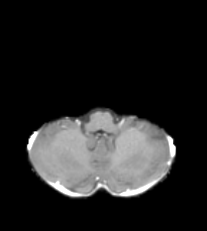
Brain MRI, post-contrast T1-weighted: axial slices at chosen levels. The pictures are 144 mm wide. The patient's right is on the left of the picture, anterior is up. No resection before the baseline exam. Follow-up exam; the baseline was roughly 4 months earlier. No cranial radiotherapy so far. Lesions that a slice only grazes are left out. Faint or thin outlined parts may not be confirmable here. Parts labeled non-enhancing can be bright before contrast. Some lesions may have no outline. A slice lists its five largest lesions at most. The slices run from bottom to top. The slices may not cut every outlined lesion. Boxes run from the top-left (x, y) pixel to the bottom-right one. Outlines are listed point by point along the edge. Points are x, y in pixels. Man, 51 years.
Slice 1: No lesion marked on this slice.
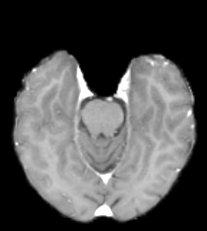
Slice 2: No metastasis is outlined at this level.
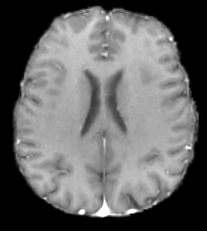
Slice 3: No lesion marked on this slice.
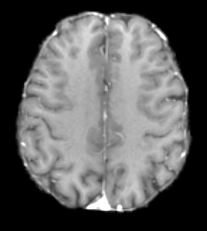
Slice 4: Lesion in the right frontal lobe, 3 mm, (58, 91).
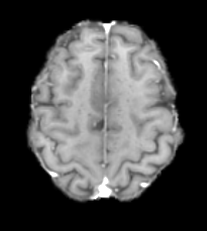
Slice 5: No lesion marked on this slice.
One metastasis of 3 mm (0.005 mL) lies in the right frontal lobe.